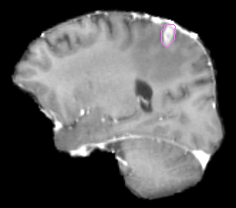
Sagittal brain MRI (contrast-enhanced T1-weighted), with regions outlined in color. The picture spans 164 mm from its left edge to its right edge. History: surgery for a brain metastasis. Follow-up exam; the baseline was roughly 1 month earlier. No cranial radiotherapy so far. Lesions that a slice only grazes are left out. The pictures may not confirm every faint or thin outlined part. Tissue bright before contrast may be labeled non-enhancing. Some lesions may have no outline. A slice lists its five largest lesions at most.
Magenta: tumor.
There is enhancement along the surgical cavity in the right frontoparietal region, measuring 16 × 10 mm.